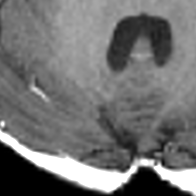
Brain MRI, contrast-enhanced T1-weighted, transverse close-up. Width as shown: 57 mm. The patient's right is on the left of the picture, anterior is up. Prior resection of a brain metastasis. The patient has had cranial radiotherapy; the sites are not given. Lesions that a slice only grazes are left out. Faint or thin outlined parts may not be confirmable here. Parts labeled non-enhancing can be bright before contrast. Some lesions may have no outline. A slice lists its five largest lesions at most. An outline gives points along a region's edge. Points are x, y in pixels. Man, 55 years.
Postoperative cavity in the right cerebellar hemisphere, 16 × 7 mm. Position: outline 103,102 107,103 109,118 114,122 116,130 119,132 123,126 130,133 129,150 122,150 112,136 102,132 99,106.